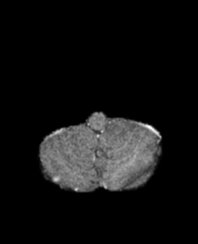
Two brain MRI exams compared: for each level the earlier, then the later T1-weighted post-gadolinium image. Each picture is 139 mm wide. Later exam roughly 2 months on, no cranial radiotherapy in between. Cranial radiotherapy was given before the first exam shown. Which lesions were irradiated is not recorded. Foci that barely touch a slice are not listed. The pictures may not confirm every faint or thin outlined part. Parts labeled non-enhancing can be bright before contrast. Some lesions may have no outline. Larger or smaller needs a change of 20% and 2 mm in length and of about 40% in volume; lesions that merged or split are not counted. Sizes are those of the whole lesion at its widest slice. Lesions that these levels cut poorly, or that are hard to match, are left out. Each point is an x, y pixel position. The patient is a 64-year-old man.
Level 1, earlier: lesion in the right cerebellar hemisphere, 5 mm, (55, 178).
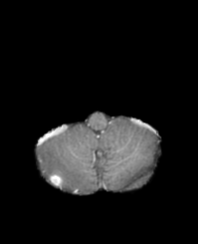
Level 1, later: the lesion in the right cerebellar hemisphere increased from 5 to 15 mm (volume 0.06 to 0.64 mL), (55, 179).
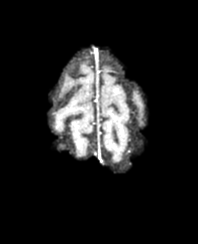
Level 2, earlier: lesion in the left frontal lobe, 5 mm, faint, (115, 90).
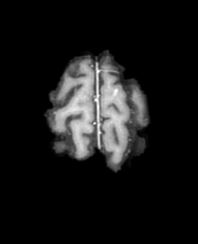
Level 2, later: the lesion in the left frontal lobe measures 6 mm, previously 5 mm (volume 0.03 to 0.05 mL), (115, 91).
Outlined metastases on the whole exam: two earlier, two now. Their volume is 0.69 mL, previously 0.09 mL. Among the lesions described: one larger.